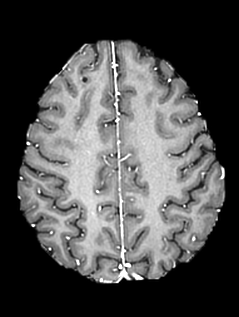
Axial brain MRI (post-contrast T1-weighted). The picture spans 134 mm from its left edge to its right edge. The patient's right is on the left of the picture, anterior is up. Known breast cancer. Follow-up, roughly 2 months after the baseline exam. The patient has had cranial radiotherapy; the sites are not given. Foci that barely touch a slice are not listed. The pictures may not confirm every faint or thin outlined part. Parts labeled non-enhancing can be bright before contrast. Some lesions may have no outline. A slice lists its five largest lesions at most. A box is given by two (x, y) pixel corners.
In the right parietal lobe there is a lesion, 2 mm. It barely stands out from the surrounding brain here. In the picture: box (91, 212)-(94, 215).